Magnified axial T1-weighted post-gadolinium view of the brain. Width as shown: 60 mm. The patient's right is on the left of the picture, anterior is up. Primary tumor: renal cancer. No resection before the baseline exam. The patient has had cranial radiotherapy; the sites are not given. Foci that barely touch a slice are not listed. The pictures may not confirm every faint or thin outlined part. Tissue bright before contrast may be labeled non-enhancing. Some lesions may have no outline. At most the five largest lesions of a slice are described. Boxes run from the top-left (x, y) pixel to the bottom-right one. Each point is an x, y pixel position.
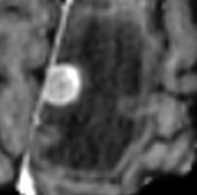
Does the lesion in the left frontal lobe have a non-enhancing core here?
No non-enhancing core is outlined in it.
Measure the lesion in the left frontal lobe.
About 15 × 11 mm.